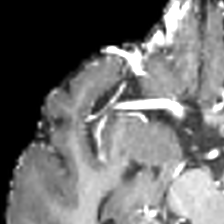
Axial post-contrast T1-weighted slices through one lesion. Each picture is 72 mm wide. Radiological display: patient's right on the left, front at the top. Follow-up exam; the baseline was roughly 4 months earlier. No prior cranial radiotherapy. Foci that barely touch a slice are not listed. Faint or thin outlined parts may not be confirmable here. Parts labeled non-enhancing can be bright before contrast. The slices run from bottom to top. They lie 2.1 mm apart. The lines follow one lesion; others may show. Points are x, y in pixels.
Slice 1: the lesion has no outline here.
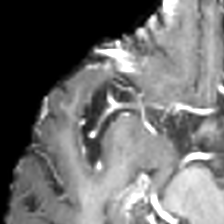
Slice 2: 5 × 2 mm, faint, (80, 141).
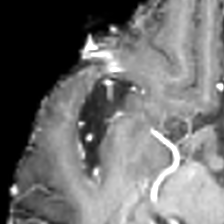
Slice 3: 9 mm from end to end in two parts, parts at (80, 143) and (85, 164).
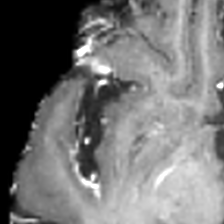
Slice 4: 19 mm long and up to 3 mm thick, (95, 187).
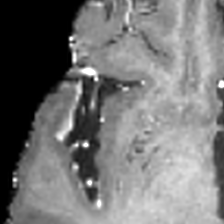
Slice 5: 30 mm from end to end in two parts, parts at (67, 124) and (80, 185).
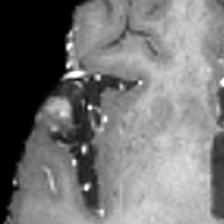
Slice 6: 9 × 6 mm, (53, 107).
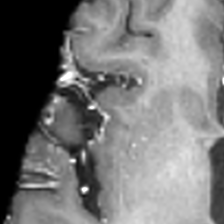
Slice 7: 6 × 4 mm, (51, 107).
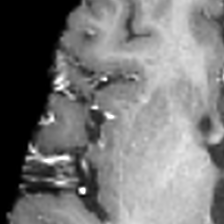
Slice 8: 4 mm, (50, 118).
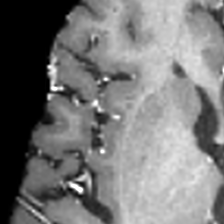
Slice 9: the lesion has no outline here.
Findings: There is a sheet-like enhancing lesion over the right frontotemporal region. It extends over 30 mm in the axial plane and 16 mm in height; volume 0.33 mL.